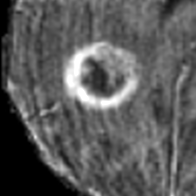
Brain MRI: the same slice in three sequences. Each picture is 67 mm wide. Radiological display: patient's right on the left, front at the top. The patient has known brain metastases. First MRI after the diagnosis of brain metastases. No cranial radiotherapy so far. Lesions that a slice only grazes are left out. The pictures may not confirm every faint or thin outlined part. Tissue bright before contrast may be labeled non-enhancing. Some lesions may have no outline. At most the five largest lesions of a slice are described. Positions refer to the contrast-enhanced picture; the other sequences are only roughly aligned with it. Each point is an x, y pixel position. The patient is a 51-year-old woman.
Contrast-enhanced T1-weighted image.
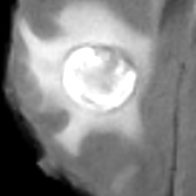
T2 FLAIR image.
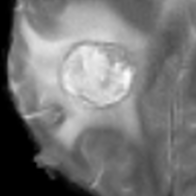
T2-weighted image.
- In the right frontoparietal region there is a metastatic lesion, 28 × 26 mm. It has a part labeled non-enhancing. Surrounding edema measures 57 × 49 mm on this slice. In the picture: (102, 77).